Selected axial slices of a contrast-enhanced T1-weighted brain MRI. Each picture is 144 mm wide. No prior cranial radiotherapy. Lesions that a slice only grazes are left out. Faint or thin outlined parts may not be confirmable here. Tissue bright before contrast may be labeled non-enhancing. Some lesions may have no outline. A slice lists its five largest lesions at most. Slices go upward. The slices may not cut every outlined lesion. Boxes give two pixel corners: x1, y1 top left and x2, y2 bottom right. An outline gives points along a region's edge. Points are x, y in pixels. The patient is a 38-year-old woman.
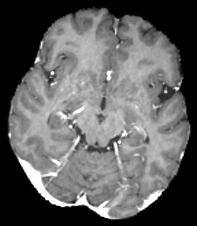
Slice 1: No metastasis is outlined at this level.
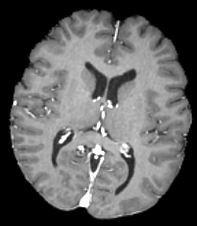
Slice 2: Enhancement along the surgical cavity in the right cerebral hemisphere, 9 × 6 mm, outline 80,145 83,145 85,152 84,154 81,154 78,156 77,150.
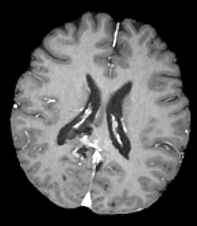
Slice 3: Enhancement along the surgical cavity in the right cerebral hemisphere, 23 × 15 mm in two parts, parts at outline 86,135 91,139 96,139 97,141 96,147 91,147 87,149 83,145 78,150 77,152 85,158 84,160 78,159 77,161 74,161 72,160 72,151 80,143 77,141 77,138 80,138 and outline 87,151 90,151 90,154 89,155 86,155 85,154 85,152; surgical cavity in the right cerebral hemisphere, 18 × 12 mm; parts at outline 83,122 91,123 91,127 93,129 91,135 83,136 81,134 74,139 71,139 72,130 75,129 and outline 83,145 89,149 89,151 85,153 86,153 86,157 82,157 79,154 77,154 77,150.
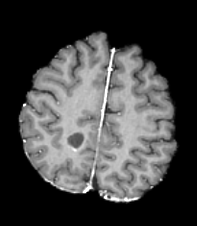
Slice 4: Enhancement along the surgical cavity in the right cerebral hemisphere, 13 mm long and up to 3 mm thick, outline 83,140 85,141 84,147 80,151 74,152 72,151 71,149 68,148 68,144 70,144 72,145 73,147 76,148 78,147 82,143; enhancement along the surgical cavity in the right parietal lobe, 4 mm, box x1=70 y1=132 x2=75 y2=135; surgical cavity in the right cerebral hemisphere, 13 × 12 mm; outline 75,132 80,132 84,136 83,143 78,148 72,147 67,142 67,138.
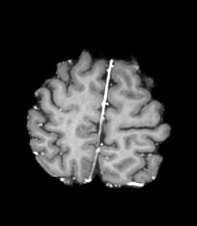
Slice 5: No metastasis recorded here.
Findings: Surgical cavity in the right cerebral hemisphere, 26 × 16 mm, with 3.1 mL of enhancing tissue at its margin.